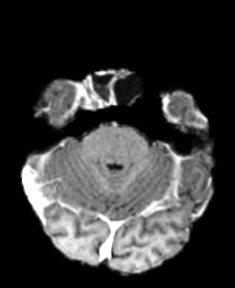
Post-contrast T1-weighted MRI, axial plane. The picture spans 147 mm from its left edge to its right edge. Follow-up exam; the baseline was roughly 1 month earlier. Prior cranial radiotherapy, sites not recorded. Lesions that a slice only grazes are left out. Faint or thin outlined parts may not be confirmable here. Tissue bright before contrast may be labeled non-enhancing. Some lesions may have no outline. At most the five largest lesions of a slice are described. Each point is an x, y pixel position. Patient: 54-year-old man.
Two metastases lie at this level. Near the tentorium on the right there is an enhancing lesion, 2 mm. Location in the picture: (48, 153). There is an enhancing mass near the tentorium on the left, measuring 43 × 18 mm. In the picture: (171, 193).